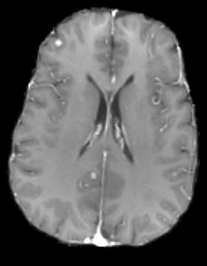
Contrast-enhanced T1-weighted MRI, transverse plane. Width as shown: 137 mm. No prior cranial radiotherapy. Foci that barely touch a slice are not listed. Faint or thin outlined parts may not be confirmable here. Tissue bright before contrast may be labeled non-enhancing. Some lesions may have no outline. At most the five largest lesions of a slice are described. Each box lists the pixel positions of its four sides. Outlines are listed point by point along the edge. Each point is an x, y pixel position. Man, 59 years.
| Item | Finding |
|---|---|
| Lesion 1 | enhancing metastasis in the right frontal lobe, 6 × 6 mm; outline (56, 39) (60, 39) (63, 42) (60, 47) (57, 47) (54, 43) (54, 40) |
| Lesion 2 | faint lesion in the right parietal lobe, 4 mm; box left=85, top=183, right=89, bottom=187 |
| Lesion 3 | enhancing nodule near the midline, 4 mm; box left=91, top=173, right=97, bottom=178 |
| Lesion 4 | faint lesion in the left parieto-occipital region, 3 mm; box left=111, top=234, right=114, bottom=238 |
| Lesion 5 | faint lesion in the left parietal lobe, 4 mm; box left=173, top=173, right=177, bottom=177 |